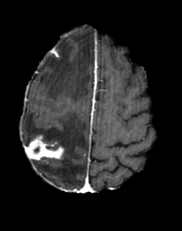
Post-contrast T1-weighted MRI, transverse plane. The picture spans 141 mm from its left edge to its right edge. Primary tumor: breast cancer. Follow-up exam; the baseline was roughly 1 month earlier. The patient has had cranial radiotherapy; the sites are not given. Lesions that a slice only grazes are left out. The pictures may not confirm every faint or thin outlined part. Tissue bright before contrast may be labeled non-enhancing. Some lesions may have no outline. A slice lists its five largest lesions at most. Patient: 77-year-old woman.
- Two lesions are outlined on this slice.
- In the right parietal lobe there is an enhancing mass, 30 × 20 mm. A small part of it does not enhance.
- In the right frontal lobe there is an enhancing metastasis, 8 × 7 mm.